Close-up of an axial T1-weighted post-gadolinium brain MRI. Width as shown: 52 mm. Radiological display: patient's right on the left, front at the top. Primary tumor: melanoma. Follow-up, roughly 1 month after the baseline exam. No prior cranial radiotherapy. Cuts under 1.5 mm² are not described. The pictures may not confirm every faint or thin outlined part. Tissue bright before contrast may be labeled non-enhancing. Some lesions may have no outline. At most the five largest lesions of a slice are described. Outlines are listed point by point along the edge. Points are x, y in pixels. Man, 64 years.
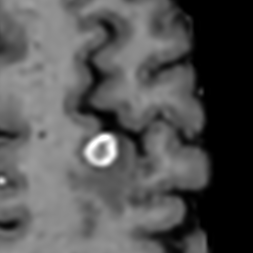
In the left frontal lobe there is a metastasis, 8 × 8 mm. It is partly non-enhancing. Position: outline 98,131 112,133 118,143 115,163 107,169 89,166 81,155 84,143.